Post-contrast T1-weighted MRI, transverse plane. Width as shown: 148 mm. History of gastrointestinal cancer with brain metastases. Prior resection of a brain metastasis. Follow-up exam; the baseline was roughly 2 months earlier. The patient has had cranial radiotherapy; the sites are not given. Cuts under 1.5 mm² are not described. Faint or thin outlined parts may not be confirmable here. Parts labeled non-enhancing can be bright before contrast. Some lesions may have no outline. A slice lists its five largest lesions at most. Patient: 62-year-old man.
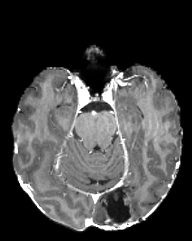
- Postoperative cavity near the tentorium on the left, 32 × 27 mm.